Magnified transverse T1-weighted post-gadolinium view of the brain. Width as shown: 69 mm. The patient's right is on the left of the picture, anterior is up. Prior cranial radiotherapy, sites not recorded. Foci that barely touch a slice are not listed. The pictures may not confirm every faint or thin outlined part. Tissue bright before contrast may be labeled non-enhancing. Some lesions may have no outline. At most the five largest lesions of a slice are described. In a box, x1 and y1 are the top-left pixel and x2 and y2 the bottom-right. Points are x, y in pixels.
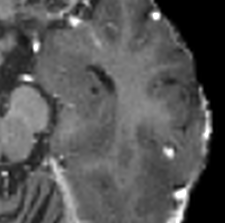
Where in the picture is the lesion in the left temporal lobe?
Box x1=163 y1=147 x2=174 y2=158.
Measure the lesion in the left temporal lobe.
About 4 mm.
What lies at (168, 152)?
An enhancing lesion in the left temporal lobe measures 4 mm.